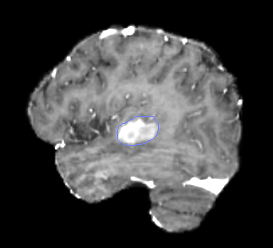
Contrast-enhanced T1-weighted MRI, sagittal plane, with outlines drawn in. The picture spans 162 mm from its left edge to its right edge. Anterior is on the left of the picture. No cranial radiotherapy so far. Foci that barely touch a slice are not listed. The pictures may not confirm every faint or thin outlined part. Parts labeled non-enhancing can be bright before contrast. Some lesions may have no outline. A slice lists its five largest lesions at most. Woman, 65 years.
Blue: surgical cavity.
Findings: Postoperative cavity in the right cerebral hemisphere, 26 × 17 mm.